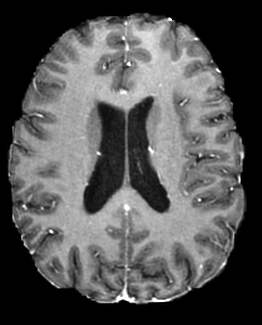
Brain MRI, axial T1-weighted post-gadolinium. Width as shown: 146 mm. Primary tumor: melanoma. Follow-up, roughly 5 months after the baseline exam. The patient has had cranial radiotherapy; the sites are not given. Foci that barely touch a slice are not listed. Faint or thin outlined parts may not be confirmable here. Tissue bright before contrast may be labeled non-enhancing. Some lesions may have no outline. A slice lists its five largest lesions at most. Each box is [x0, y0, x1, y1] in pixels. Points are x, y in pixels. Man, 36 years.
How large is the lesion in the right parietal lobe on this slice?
About 3 mm.
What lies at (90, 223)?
There is an enhancing lesion in the right parietal lobe, measuring 3 mm.
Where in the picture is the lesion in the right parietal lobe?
Box [89, 222, 93, 226].